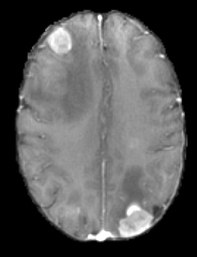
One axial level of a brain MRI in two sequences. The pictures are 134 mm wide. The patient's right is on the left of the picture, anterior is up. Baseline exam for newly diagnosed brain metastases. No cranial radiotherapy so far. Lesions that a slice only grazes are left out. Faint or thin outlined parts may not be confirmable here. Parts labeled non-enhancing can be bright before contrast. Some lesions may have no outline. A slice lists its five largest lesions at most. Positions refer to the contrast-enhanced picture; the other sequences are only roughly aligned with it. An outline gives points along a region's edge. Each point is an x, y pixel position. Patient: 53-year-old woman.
T1-weighted post-gadolinium image.
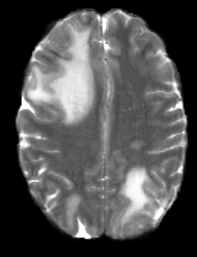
T2-weighted image.
Findings: There is an enhancing mass in the right frontal lobe, measuring 21 × 20 mm. Bright T2/FLAIR signal (edema) of 70 × 49 mm surrounds it. Location in the picture: outline 55,26 65,26 69,33 72,35 72,49 67,54 61,56 56,55 48,47 47,42 45,41 47,36 54,30. A lesion, 10 × 8 mm, lies in the right parieto-occipital region. It is faint on this slice. T2/FLAIR-bright signal around it, in keeping with edema, spans 18 × 10 mm. In the picture: outline 78,207 80,209 80,213 77,215 77,217 66,216 66,210. In the left parieto-occipital region there is an enhancing metastasis, 27 × 22 mm. Bright T2/FLAIR signal (edema) of 50 × 31 mm surrounds it. Position: outline 134,202 152,214 154,220 151,227 138,236 121,237 118,234 118,221 126,216 127,207. A faint lesion in the left frontoparietal region measures 11 × 10 mm. T2/FLAIR-bright signal of 4 mm, in keeping with edema, is outlined beside it. Position: outline 130,138 141,139 141,147 139,149 128,149 127,148 127,139.
Impression: Multiple brain metastases.